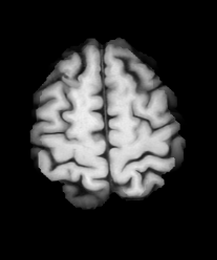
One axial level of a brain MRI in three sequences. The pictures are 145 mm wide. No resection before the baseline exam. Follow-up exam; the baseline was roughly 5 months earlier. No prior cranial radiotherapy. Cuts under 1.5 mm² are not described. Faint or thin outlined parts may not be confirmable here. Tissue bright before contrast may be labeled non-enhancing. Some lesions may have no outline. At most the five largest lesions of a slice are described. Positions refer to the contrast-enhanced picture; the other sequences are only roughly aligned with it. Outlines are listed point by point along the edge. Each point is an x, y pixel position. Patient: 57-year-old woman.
Unenhanced T1-weighted image.
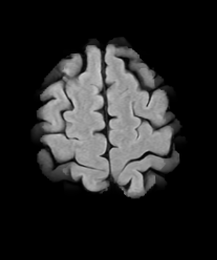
T2 FLAIR image.
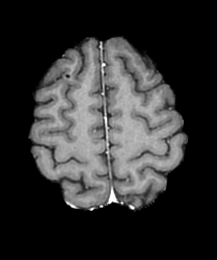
Post-contrast T1-weighted image.
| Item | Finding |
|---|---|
| Lesion 1 | enhancing metastasis at the surface of the right parietal region, 9 × 3 mm, no edema outlined; outline 67,201 70,201 78,208 76,209 71,207 66,204 |